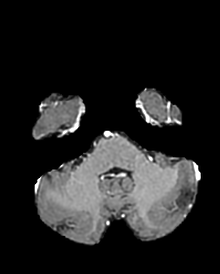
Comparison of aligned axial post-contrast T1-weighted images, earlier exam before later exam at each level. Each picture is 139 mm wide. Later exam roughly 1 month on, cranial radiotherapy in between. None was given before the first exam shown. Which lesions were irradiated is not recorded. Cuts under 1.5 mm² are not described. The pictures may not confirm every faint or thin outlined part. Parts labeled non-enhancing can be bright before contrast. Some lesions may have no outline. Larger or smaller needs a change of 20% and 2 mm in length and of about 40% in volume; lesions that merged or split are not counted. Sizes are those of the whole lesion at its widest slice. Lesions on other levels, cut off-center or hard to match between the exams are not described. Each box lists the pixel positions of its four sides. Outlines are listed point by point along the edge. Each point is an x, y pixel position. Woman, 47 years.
Level 1, earlier: no lesion outlined.
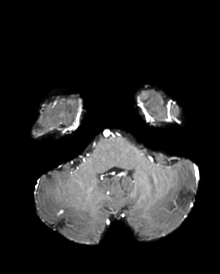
Level 1, later: the lesion in the right cerebellar hemisphere has newly appeared (6 mm), outline (60, 209) (63, 209) (64, 213) (61, 214) (60, 216) (57, 216) (56, 215).
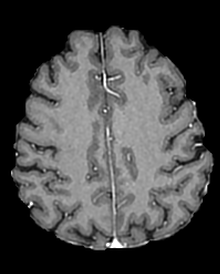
Level 2, earlier: no lesion outlined.
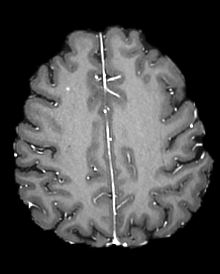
Level 2, later: the lesion in the right frontal lobe has newly appeared (4 mm), box left=65, top=87, right=70, bottom=91.
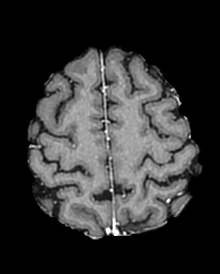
Level 3, earlier: no lesion outlined.
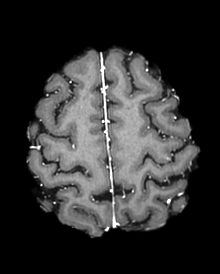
Level 3, later: the lesion in the left frontoparietal region is new, measuring 4 mm, box left=165, top=157, right=170, bottom=161.
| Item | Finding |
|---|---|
| Changes | three new |